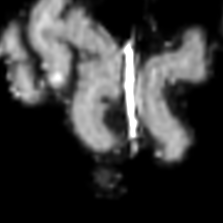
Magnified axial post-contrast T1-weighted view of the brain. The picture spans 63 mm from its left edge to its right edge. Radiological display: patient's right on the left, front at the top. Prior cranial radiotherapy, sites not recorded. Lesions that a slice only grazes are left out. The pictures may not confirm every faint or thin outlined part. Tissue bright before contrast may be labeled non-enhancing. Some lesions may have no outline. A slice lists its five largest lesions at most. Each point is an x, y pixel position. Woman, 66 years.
Findings: A metastasis in the right frontal region measures 4 mm. Location in the picture: (57, 77).
Impression: Enhancing metastasis in the right frontal region.